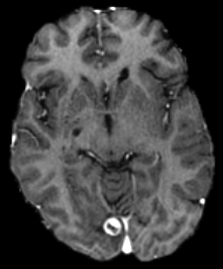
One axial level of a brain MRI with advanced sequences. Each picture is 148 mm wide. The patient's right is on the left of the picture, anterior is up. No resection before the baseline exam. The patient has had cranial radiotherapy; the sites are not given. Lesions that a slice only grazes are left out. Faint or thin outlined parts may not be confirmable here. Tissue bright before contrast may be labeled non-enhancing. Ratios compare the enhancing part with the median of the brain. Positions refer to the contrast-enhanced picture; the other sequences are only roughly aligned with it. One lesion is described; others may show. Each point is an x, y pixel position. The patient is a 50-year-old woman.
Post-contrast T1-weighted image.
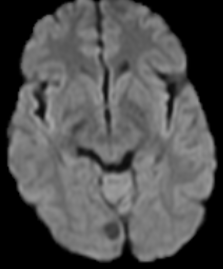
Diffusion-weighted image.
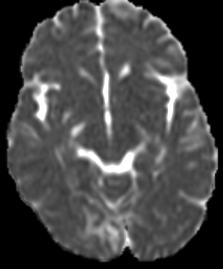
ADC map.
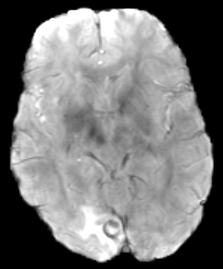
Susceptibility-weighted image.
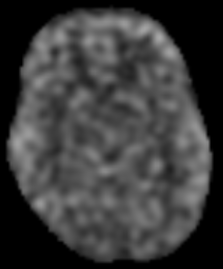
ASL perfusion image.
Findings: There is an enhancing lesion near the tentorium on the right, measuring 14 × 13 mm. A non-enhancing core lies within it. Position: (112, 226). The ADC of the enhancing part is about 1.7 times that of brain. There is no marked susceptibility signal loss in it. The ASL signal of the enhancing part is about 0.9 times that of brain.